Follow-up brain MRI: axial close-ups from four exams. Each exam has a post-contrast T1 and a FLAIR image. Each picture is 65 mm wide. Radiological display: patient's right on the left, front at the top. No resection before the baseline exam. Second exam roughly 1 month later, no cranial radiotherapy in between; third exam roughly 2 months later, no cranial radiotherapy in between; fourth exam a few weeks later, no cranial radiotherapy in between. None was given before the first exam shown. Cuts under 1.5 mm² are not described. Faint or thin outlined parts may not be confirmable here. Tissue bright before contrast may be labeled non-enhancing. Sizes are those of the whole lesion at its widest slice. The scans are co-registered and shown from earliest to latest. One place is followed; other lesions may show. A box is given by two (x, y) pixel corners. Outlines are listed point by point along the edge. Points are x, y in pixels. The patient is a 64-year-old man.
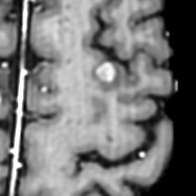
First exam: 8 × 7 mm, 0.17 mL, outline (103, 62) (111, 62) (115, 65) (115, 80) (111, 83) (101, 81) (96, 76) (96, 67).
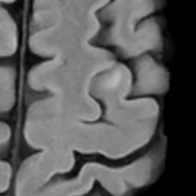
First exam, FLAIR: edema 8 × 5 mm at this level, 0.59 mL in all.
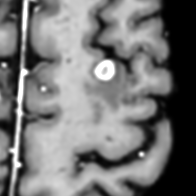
Second exam: 9 × 7 mm, 0.25 mL, outline (101, 58) (110, 58) (115, 65) (113, 78) (108, 81) (96, 79) (92, 73).
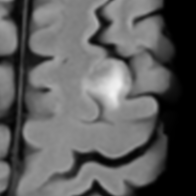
Second exam, FLAIR: edema 16 × 15 mm at this level, 2.4 mL in all.
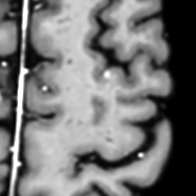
Third exam: 4 mm, 0.01 mL, box (102, 69)-(109, 79).
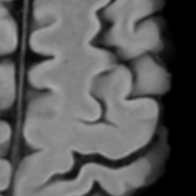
Third exam, FLAIR: no edema outlined at this level.
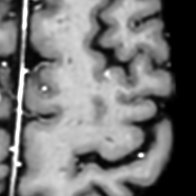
Fourth exam: 3 mm, 0.01 mL, box (102, 71)-(111, 78).
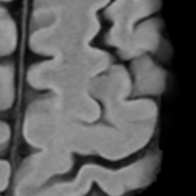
Fourth exam, FLAIR: no edema outlined at this level.
- A lesion in the left frontal lobe is followed.
- On the second exam, it measures 9 mm, previously 8 mm (volume 0.17 to 0.25 mL).
- On the third exam, it has shrunk from 9 to 4 mm (volume 0.25 to 0.01 mL).
- On the fourth exam, it measures 3 mm against 4 mm before (volume 0.01 to 0.01 mL).
- Over the same time the edema decreased from 0.59 to 0 mL.